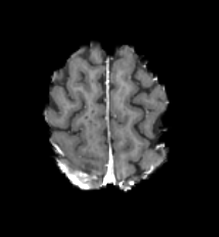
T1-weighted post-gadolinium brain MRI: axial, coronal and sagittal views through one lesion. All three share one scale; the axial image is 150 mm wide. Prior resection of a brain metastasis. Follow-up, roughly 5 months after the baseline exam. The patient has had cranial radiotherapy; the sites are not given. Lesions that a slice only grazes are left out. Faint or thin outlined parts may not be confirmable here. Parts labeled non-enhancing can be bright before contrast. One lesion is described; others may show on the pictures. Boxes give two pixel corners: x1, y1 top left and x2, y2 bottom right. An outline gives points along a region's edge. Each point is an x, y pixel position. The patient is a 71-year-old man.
Axial: 16 mm long and up to 5 mm thick, box x1=75 y1=171 x2=97 y2=182.
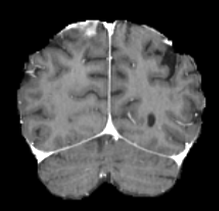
Coronal: 16 mm long and up to 6 mm thick, box x1=76 y1=21 x2=97 y2=39.
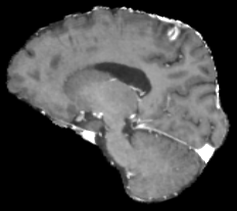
Sagittal: 16 mm from end to end in two parts, parts at box x1=166 y1=28 x2=174 y2=35 and outline 174,21 181,22 181,34 178,37 177,41 170,42 167,38 173,36 178,28 178,25 174,24.
The images show enhancement along the surgical cavity over the right frontoparietal region. It extends over 16 mm in the axial plane and 14 mm in height; volume 0.73 mL.